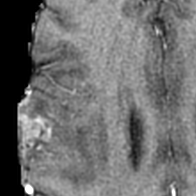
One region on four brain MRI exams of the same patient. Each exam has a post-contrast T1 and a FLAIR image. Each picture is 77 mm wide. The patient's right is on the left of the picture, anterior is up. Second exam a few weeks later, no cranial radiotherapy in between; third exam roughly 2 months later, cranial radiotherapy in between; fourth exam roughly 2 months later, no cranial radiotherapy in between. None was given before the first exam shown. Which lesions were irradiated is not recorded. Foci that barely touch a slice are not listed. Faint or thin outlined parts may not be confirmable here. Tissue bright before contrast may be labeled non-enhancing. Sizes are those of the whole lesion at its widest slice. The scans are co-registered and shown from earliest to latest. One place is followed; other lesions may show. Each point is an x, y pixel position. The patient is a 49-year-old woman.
First exam: 12 mm across, 0.14 mL, parts at (40, 131) and (47, 134).
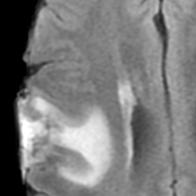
First exam, FLAIR: edema 43 × 35 mm at this level.
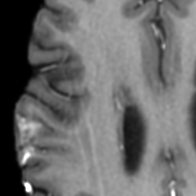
Second exam: 8 mm across, 0.20 mL in three parts, parts at (26, 157) and (37, 126).
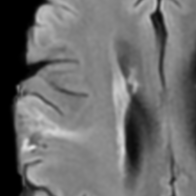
Second exam, FLAIR: edema 8 × 4 mm at this level.
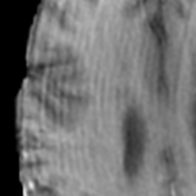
Third exam: no lesion outlined at this place.
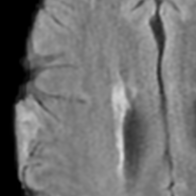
Third exam, FLAIR image.
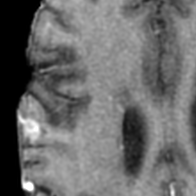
Fourth exam: 13 mm across, 0.28 mL, (27, 122).
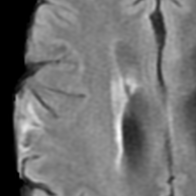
Fourth exam, FLAIR image.
Enhancing tissue at the cavity margin over the right frontoparietal region is followed. On the second exam, it has a volume of 0.20 mL, previously 0.14 mL. On the third exam, it is not outlined any more (8 mm before). On the fourth exam, it is outlined again and measures 13 mm.